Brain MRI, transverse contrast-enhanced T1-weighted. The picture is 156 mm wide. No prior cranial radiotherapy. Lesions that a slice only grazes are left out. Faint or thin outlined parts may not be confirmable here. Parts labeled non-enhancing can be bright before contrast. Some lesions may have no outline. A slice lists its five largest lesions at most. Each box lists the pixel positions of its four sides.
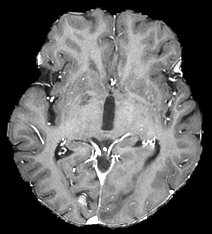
- In the right occipital lobe there is an enhancing nodule, 8 × 7 mm. Position: box left=78, top=195, right=87, bottom=205.